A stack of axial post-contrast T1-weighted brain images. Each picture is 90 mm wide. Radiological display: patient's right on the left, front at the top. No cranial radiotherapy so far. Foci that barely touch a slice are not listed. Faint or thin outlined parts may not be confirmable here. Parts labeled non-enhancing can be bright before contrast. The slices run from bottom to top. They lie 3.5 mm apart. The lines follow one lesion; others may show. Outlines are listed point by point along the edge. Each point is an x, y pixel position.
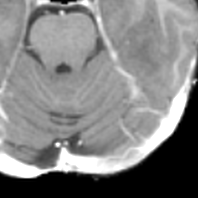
Slice 1: the lesion has no outline here.
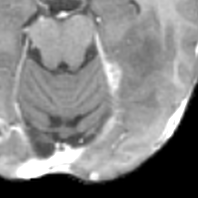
Slice 2: 14 × 9 mm, outline (115, 61) (123, 68) (123, 78) (120, 80) (119, 89) (109, 92) (104, 69).
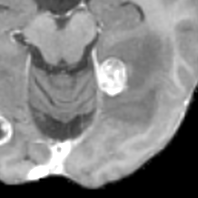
Slice 3: 18 × 16 mm, outline (109, 57) (124, 62) (132, 71) (128, 78) (128, 91) (112, 97) (98, 87) (98, 68).
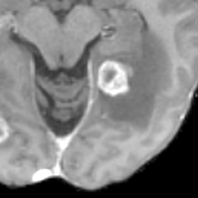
Slice 4: 19 × 18 mm, with a non-enhancing core, outline (104, 60) (119, 61) (134, 68) (134, 76) (128, 78) (127, 95) (110, 97) (97, 86) (97, 70).
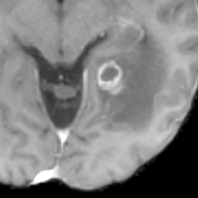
Slice 5: 16 × 14 mm, with a non-enhancing core, outline (113, 60) (123, 68) (123, 78) (120, 80) (123, 83) (123, 90) (118, 95) (109, 95) (108, 91) (102, 91) (97, 86) (98, 68) (105, 61).
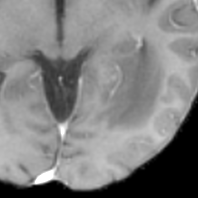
Slice 6: 8 × 6 mm, faint, outline (111, 67) (118, 67) (119, 69) (117, 78) (109, 82) (104, 78) (104, 72).
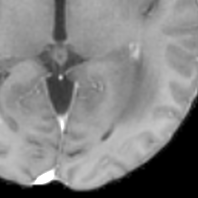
Slice 7: the lesion has no outline here.
There is a metastasis near the tentorium on the left. Overall size: 19 × 18 mm axially, 17 mm craniocaudally; volume 2.3 mL. About 14% of the lesion does not enhance.